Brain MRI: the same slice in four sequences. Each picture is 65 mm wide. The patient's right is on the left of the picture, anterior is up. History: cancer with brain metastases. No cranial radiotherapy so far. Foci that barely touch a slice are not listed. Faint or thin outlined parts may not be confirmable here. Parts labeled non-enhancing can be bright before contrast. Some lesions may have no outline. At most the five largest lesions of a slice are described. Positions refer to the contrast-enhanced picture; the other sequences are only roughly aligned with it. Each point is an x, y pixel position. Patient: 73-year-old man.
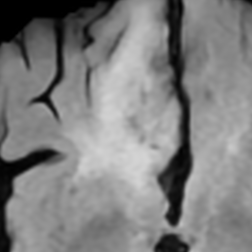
T2 FLAIR image.
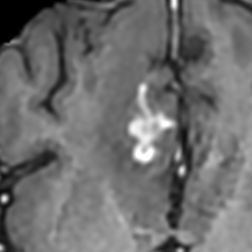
T1-weighted post-gadolinium image.
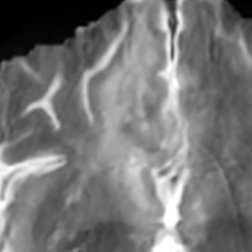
T2-weighted image.
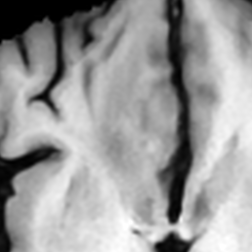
Pre-contrast T1-weighted image.
An enhancing mass, 20 × 13 mm, lies in the right cerebral hemisphere. Surrounding edema measures 51 × 26 mm on this slice. Location in the picture: (147, 126).